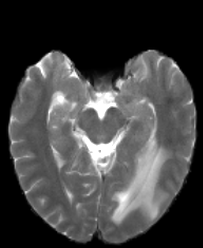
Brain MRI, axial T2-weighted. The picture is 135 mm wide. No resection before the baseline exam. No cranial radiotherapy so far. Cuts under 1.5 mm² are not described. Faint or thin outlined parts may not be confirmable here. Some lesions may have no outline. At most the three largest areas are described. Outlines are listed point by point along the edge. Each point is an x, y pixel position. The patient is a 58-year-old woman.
Findings: Edema of 64 × 33 mm surrounds a 15 × 13 mm lesion near the tentorium on the left. Extent of the bright signal: outline 153,135 156,143 165,150 164,160 158,168 156,182 164,188 166,197 158,207 155,217 148,217 138,207 131,210 117,224 110,220 110,213 116,205 112,195 130,181 134,172 134,157 141,153 147,139, except outline 147,179 151,179 154,184 153,197 143,197 135,191 135,183 137,181.
Impression: Perilesional edema.